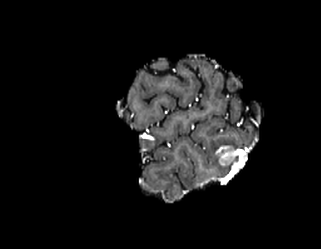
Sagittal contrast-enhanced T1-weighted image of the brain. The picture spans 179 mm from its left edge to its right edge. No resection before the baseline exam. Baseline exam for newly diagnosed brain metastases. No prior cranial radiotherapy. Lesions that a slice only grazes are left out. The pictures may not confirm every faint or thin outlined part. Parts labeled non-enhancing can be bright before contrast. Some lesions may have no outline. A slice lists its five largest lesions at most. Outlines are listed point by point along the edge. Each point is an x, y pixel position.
- In the left temporal lobe there is a metastatic lesion, 13 × 11 mm. Location in the picture: outline 221,145 230,145 234,149 234,161 226,168 219,165 218,158 215,155 217,148.